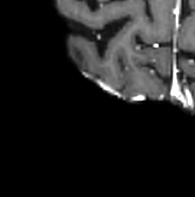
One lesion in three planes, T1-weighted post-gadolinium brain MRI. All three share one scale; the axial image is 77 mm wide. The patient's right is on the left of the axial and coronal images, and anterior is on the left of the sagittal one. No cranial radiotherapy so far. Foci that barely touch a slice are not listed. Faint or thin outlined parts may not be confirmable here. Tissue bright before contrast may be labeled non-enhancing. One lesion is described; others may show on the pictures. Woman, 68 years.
Axial: 19 mm long and up to 3 mm thick.
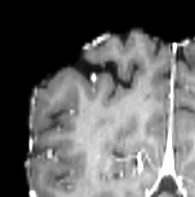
Coronal: 13 mm long and up to 3 mm thick.
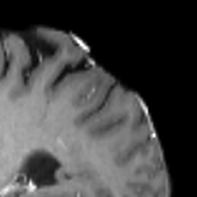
Sagittal: 10 mm long and up to 3 mm thick.
The images show a thin, surface-based enhancing metastasis over the right parietal region. It extends over 20 mm in the axial plane and 8 mm in height; volume 0.23 mL.